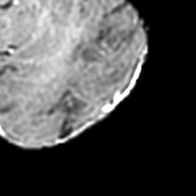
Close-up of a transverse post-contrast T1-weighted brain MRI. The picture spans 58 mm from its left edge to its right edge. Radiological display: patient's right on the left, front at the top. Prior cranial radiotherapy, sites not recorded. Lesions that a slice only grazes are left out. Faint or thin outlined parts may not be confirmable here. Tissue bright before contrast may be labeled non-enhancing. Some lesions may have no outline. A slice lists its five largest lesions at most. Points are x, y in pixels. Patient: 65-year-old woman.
A resection cavity of 5 mm lies in the left cerebellar hemisphere. Position: (89, 54). There is enhancement along the surgical cavity in the left cerebellar hemisphere, measuring 2 mm. Its enhancement is faint at this level. In the picture: (102, 51).